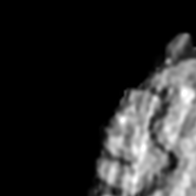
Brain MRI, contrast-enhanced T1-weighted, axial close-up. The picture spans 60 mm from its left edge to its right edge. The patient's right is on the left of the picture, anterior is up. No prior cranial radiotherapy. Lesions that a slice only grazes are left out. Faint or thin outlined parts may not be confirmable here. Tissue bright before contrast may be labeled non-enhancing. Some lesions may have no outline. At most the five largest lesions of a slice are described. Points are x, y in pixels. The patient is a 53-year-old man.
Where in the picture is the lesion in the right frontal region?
(121, 120).
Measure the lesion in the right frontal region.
About 4 mm.
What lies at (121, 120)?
In the right frontal region there is a metastasis, 4 mm.